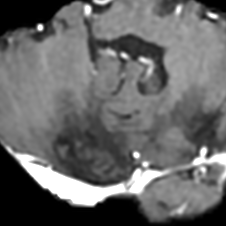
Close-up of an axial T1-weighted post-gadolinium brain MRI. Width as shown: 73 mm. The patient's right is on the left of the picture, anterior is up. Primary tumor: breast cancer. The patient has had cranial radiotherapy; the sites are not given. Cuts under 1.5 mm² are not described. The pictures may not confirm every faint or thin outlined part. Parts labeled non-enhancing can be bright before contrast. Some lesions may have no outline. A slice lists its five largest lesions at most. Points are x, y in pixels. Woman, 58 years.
- There is a surgical cavity in the right posterior fossa, 29 × 22 mm on this slice. Position: (86, 152).
- A resection cavity of 18 × 13 mm lies in the left cerebellar hemisphere. Position: (203, 128).